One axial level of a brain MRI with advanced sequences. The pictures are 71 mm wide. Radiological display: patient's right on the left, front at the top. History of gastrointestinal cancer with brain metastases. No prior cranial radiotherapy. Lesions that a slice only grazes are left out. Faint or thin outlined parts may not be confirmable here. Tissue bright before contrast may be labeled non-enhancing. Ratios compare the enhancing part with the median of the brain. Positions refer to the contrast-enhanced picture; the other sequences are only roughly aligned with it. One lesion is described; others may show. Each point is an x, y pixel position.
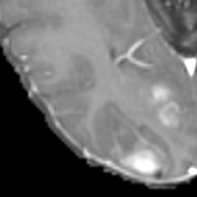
Contrast-enhanced T1-weighted image.
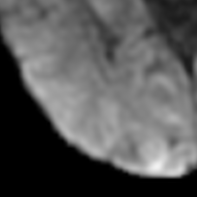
Diffusion-weighted image.
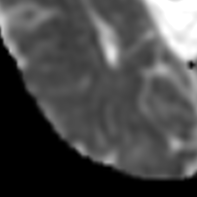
ADC map.
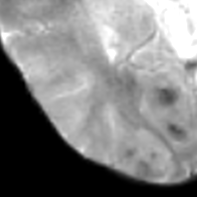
Susceptibility-weighted image.
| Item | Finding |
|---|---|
| Lesion | metastatic lesion in the right parieto-occipital region, 22 × 13 mm, with a part labeled non-enhancing; (144, 162) |
| Susceptibility | no marked signal loss |